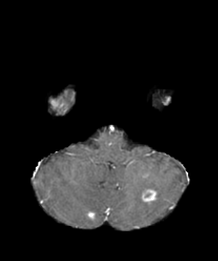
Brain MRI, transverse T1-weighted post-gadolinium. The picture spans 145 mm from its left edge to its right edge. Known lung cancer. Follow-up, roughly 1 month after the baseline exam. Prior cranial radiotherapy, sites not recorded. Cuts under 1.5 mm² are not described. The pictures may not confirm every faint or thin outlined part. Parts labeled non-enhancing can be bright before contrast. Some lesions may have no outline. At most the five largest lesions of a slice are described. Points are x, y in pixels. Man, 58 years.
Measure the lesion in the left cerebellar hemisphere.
About 12 × 11 mm.
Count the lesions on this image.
Two: 7 × 6 mm in the right cerebellar hemisphere and 12 × 11 mm in the left cerebellar hemisphere.